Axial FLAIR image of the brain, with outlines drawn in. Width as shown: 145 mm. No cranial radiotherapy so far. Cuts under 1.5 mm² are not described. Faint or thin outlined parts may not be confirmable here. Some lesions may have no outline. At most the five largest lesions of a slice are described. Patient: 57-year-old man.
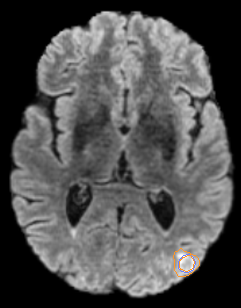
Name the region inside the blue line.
A lesion in the left parieto-occipital region measures 11 × 10 mm.
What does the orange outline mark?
FLAIR-bright signal (edema or treatment change), covering 1.0 cm² of this slice.